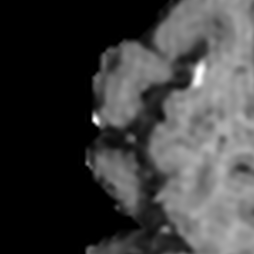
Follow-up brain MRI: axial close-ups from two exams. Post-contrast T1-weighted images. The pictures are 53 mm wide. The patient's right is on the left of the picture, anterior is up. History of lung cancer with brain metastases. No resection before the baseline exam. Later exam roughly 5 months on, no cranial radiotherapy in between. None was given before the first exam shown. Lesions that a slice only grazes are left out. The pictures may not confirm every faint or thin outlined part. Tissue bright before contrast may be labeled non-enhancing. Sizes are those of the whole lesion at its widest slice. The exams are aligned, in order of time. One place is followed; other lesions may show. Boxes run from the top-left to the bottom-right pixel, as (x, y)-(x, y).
First exam: 6 × 3 mm, 0.04 mL, box (192, 62)-(206, 89).
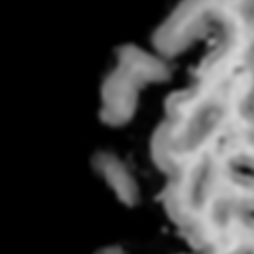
Second exam: no lesion outlined at this place.
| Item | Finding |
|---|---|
| Lesion | metastasis in the right frontal lobe |
| Second exam | has no outline now; it measured 6 mm |